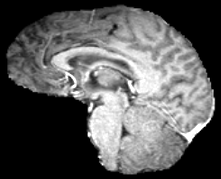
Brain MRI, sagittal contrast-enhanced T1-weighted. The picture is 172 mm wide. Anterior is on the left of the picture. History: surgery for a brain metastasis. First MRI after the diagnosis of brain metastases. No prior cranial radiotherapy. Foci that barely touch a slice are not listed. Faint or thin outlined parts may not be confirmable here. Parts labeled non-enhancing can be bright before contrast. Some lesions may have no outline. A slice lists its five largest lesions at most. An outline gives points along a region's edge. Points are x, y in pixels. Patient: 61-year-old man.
Findings: A poorly enhancing lesion, 16 × 13 mm in two parts, lies in the right cerebellar hemisphere. In the picture: parts at outline (149, 121) (156, 121) (156, 123) (159, 125) (159, 129) (154, 132) (153, 136) (143, 136) (141, 134) (141, 126) (144, 122) and outline (146, 137) (150, 137) (149, 139) (146, 139).
Impression: Lesion in the right cerebellar hemisphere.